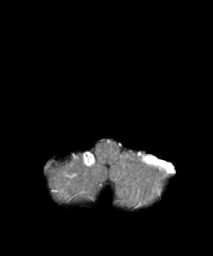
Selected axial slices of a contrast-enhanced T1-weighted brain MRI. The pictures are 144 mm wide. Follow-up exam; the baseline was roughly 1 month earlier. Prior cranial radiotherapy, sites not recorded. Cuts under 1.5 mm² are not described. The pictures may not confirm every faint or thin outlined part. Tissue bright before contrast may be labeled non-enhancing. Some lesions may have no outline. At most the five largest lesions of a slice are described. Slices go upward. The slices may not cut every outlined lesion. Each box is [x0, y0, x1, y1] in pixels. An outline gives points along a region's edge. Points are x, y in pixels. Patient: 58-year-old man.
Slice 1: Metastasis in the right cerebellar hemisphere, 11 × 10 mm, (88, 157).
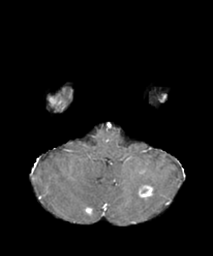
Slice 2: Metastasis in the right cerebellar hemisphere, 7 × 5 mm, (89, 210); enhancing metastasis in the left cerebellar hemisphere, 12 × 11 mm, (145, 191).
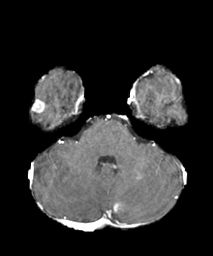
Slice 3: Enhancing metastasis in the right temporal lobe, 11 × 11 mm, (38, 106); enhancing metastasis in the left medial cerebellum, 8 × 6 mm, (116, 206).
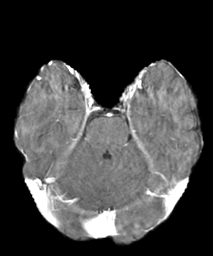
Slice 4: No lesion marked on this slice.
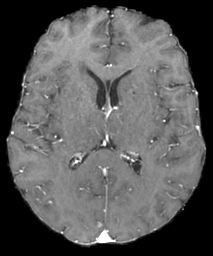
Slice 5: Enhancing nodule in the paramedian occipital region, 5 × 4 mm, (99, 225).
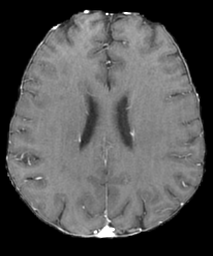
Slice 6: No metastasis recorded here.
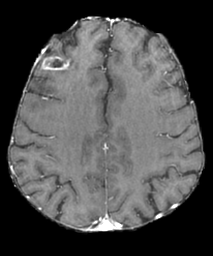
Slice 7: Enhancement along the surgical cavity in the right frontal lobe, 20 mm long and up to 4 mm thick, (66, 64); surgical cavity in the right frontal lobe, 13 × 6 mm; (54, 63).
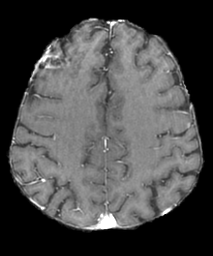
Slice 8: Enhancement along the surgical cavity in the right frontal lobe, 16 mm long and up to 4 mm thick, (47, 65); enhancing nodule in the left frontoparietal region, 4 mm, (188, 123); surgical cavity in the right frontal lobe, 10 × 5 mm; (52, 61).
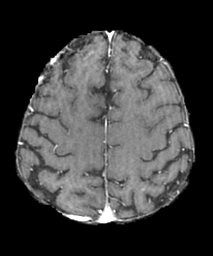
Slice 9: Lesion in the left parietal lobe, 3 mm, (143, 188).
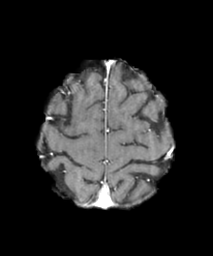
Slice 10: No metastasis recorded here.
- Number of metastases: eight; total tumor volume 2.0 mL.
- The largest by volume lies in the left cerebellar hemisphere and measures 12 × 11 mm.
- Supratentorial: four; infratentorial: four.
- Surgical cavity in the right frontal lobe, 14 × 7 mm, with 1.1 mL of enhancing tissue at its margin.